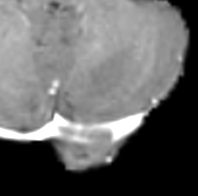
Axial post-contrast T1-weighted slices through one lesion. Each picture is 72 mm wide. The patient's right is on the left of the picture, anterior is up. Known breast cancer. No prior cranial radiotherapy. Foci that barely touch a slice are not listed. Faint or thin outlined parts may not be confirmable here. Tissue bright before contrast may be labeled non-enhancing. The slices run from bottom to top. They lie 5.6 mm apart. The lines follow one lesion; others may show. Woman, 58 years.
Slice 1: the lesion has no outline here.
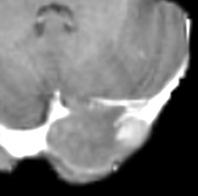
Slice 2: 14 × 12 mm.
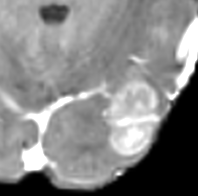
Slice 3: 29 × 23 mm.
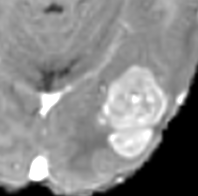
Slice 4: 35 × 27 mm, with a non-enhancing core.
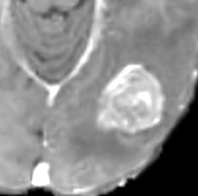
Slice 5: 30 × 26 mm, with a non-enhancing core.
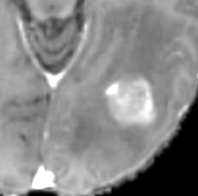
Slice 6: 22 × 19 mm, with a non-enhancing core.
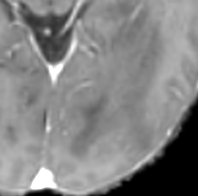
Slice 7: the lesion has no outline here.
Findings: The images show an enhancing metastasis near the tentorium on the left. Overall size: 35 × 27 mm axially, 29 mm craniocaudally; volume 11 mL. The non-enhancing core makes up 20% of its volume.